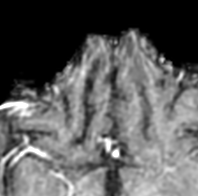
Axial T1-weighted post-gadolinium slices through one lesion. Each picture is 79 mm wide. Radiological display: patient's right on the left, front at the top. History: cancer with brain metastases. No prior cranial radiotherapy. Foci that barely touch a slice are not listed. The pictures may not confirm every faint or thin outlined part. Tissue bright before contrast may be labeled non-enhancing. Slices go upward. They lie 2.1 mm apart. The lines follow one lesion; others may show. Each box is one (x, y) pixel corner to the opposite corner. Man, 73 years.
Slice 1: the lesion has no outline here.
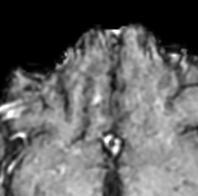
Slice 2: 12 × 5 mm in two parts, parts at box (91, 90) to (102, 105) and box (98, 118) to (104, 121).
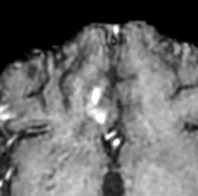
Slice 3: 16 × 9 mm, box (86, 86) to (107, 125).
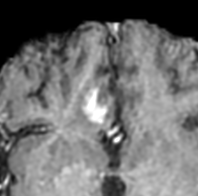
Slice 4: 16 × 10 mm, box (83, 86) to (107, 125).
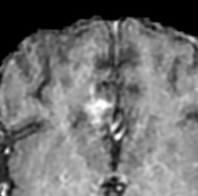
Slice 5: 15 × 11 mm, box (84, 88) to (112, 125).
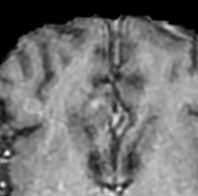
Slice 6: 4 mm, box (91, 100) to (99, 107).
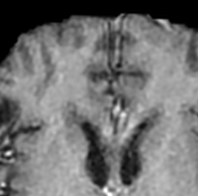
Slice 7: the lesion has no outline here.
{"lesion": "metastatic lesion in the right cerebral hemisphere", "size": "16 × 10 mm axial, 10 mm high, 0.59 mL"}